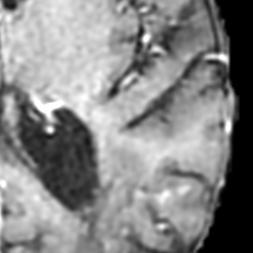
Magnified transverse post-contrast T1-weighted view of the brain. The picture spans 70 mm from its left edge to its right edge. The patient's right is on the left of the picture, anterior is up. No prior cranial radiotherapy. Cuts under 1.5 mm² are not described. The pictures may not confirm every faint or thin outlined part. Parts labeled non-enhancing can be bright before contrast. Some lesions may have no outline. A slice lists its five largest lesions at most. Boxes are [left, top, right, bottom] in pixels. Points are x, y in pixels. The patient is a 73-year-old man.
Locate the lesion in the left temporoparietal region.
Box [159, 191, 168, 202].
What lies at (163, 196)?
A metastasis in the left temporoparietal region measures 3 mm.
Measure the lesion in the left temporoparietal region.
About 3 mm.